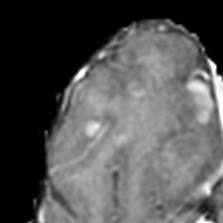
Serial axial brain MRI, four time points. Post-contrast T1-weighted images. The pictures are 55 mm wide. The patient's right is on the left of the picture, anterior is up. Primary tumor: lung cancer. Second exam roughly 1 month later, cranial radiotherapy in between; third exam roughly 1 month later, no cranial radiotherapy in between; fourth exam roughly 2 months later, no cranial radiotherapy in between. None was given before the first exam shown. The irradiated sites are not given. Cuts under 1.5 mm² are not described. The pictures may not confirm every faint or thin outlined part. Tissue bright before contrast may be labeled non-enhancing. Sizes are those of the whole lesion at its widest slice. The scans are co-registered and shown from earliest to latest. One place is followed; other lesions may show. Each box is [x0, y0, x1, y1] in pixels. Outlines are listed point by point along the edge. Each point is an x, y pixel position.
First exam: 5 × 4 mm, 0.04 mL, box [85, 122, 102, 136].
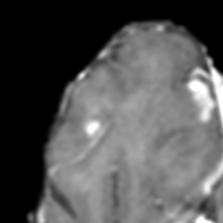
Second exam: 5 × 4 mm, 0.05 mL, outline 92,118 98,118 103,129 90,139 86,125.
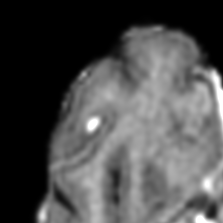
Third exam: 5 mm, 0.03 mL, box [85, 119, 99, 133].
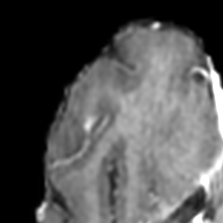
Fourth exam: 5 mm, 0.03 mL, box [82, 113, 96, 130].
- The images follow a metastasis in the right temporal lobe.
- On the second exam, it shows no clear change in size (5 mm, previously 5 mm).
- On the third exam, it measures 5 mm against 5 mm before (volume 0.05 to 0.03 mL).
- On the fourth exam, it measures about the same, 5 mm.